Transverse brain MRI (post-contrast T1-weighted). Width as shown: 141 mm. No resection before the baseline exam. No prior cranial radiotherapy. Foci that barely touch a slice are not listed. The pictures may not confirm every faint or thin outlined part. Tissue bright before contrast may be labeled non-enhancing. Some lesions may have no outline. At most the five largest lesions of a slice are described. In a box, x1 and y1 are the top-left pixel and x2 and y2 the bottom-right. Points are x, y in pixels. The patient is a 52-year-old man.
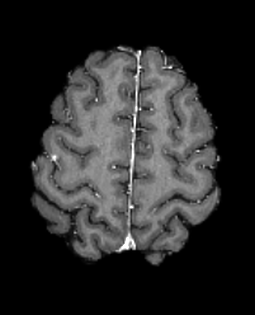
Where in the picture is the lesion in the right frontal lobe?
Box x1=51 y1=155 x2=58 y2=161.
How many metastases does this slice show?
One: 4 mm in the right frontal lobe.